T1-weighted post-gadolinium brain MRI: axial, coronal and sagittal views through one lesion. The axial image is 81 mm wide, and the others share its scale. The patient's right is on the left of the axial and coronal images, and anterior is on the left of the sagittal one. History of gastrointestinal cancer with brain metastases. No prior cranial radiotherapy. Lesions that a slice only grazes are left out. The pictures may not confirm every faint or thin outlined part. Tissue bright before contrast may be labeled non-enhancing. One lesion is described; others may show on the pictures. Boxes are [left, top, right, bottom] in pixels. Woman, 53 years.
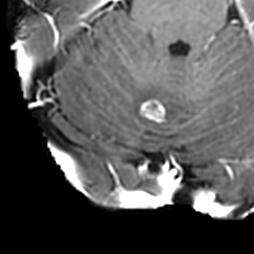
Axial: 9 × 8 mm, box [139, 97, 168, 124].
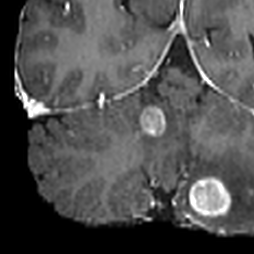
Coronal: 11 × 10 mm, box [139, 106, 168, 137].
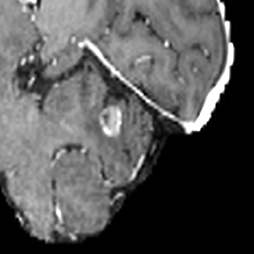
Sagittal: 11 × 9 mm, box [97, 106, 124, 137].
The images show an enhancing metastasis in the right medial cerebellum. Overall size: 9 × 8 mm axially, 10 mm craniocaudally; volume 0.40 mL.